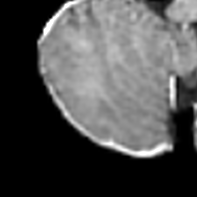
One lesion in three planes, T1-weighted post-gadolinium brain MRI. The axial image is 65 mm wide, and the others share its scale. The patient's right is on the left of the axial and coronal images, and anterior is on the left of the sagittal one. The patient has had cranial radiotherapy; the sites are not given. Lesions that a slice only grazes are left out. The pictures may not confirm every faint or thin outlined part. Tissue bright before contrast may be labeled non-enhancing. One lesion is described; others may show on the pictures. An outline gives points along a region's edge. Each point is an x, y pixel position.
Axial: 44 mm long and up to 3 mm thick, outline 52,92 58,94 63,102 63,108 71,110 73,119 85,124 88,130 93,130 99,136 100,141 107,138 113,143 124,143 130,149 138,151 149,150 156,143 170,143 172,149 161,151 150,158 136,158 126,156 121,151 108,149 105,145 93,143 67,121 62,110 52,100.
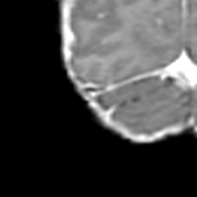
Coronal: 34 mm from end to end in two parts, parts at outline 89,100 98,103 98,115 95,115 92,109 88,106 87,101 and outline 101,111 108,111 111,117 118,117 126,126 136,128 138,136 146,131 152,133 164,130 171,122 182,122 183,133 165,133 162,138 150,143 135,143 104,126 99,120.
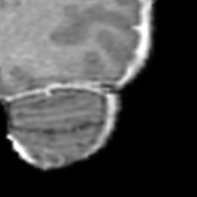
Sagittal: 22 mm long and up to 4 mm thick, outline 113,100 117,103 113,132 109,135 107,142 102,147 99,147 92,155 81,160 80,155 85,152 87,147 92,145 96,136 100,133 103,120 107,117 107,103.
There is a thin, surface-based enhancing metastasis over the right cerebellar hemisphere. It extends over 44 mm in the axial plane and 26 mm in height; volume 1.7 mL.